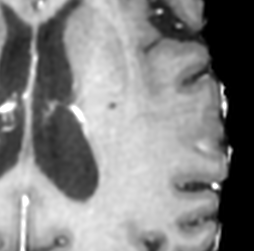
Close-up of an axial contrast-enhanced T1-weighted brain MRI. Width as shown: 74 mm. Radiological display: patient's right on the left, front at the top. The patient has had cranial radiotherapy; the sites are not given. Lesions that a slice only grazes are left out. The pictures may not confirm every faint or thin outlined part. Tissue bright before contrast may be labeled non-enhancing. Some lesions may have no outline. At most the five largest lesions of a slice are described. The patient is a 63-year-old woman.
Findings: A metastasis in the left parietal lobe measures 4 mm.
Impression: Enhancing lesion in the left parietal lobe.